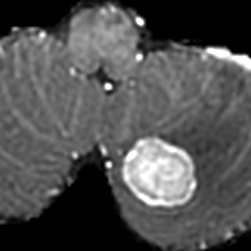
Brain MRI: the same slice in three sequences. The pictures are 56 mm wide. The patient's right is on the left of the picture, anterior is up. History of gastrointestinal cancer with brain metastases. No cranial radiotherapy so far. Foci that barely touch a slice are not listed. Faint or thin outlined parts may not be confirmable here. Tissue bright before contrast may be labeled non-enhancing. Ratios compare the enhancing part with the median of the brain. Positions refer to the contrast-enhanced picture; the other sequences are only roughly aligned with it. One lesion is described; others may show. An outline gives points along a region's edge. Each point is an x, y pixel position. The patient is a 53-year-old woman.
T1-weighted post-gadolinium image.
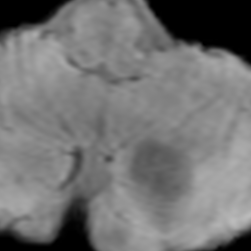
Susceptibility-weighted image.
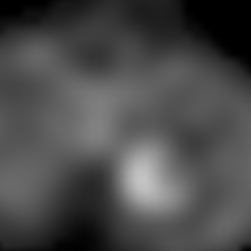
Arterial spin labeling perfusion image.
- In the left cerebellar hemisphere there is a metastasis, 19 × 15 mm. Position: outline 145,134 193,154 200,188 190,206 147,206 124,187 120,159.
- The ASL signal of the enhancing part is about 1.5 times that of brain.